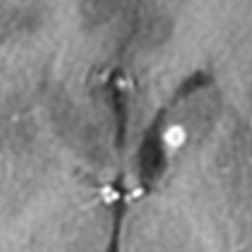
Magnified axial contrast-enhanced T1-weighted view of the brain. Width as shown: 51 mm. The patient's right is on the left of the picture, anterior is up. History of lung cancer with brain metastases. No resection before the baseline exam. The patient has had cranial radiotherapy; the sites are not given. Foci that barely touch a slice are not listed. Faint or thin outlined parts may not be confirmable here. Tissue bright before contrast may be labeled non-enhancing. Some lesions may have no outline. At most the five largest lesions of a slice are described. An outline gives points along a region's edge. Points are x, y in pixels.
A metastasis, 7 × 6 mm, lies in the left deep gray matter. Position: outline (172, 122) (182, 123) (190, 140) (174, 158) (168, 158) (160, 134).